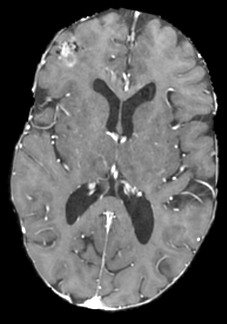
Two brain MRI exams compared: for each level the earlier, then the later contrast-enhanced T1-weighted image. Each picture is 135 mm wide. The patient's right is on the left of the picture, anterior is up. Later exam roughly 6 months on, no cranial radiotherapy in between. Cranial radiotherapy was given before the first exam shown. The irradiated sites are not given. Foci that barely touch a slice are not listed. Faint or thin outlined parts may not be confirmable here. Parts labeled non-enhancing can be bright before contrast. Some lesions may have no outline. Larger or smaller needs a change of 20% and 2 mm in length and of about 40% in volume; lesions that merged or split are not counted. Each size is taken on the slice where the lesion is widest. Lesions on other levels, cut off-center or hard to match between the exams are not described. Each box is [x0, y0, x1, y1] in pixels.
Level 1, earlier: no outline yet at the place of the later lesion.
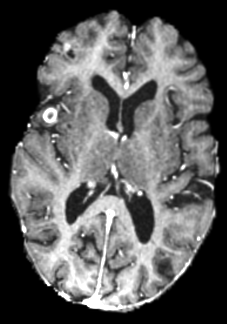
Level 1, later: the lesion in the right fronto-insular region is new, measuring 11 mm, box [42, 107, 56, 123].
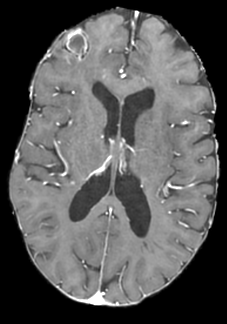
Level 2, earlier: lesion in the right frontal lobe, 22 mm, box [62, 29, 92, 61].
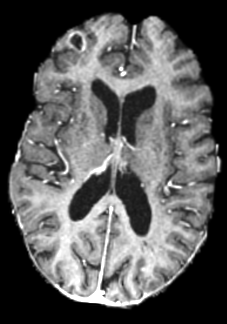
Level 2, later: the lesion in the right frontal lobe has shrunk from 22 to 14 mm (volume 2.9 to 0.90 mL), box [68, 30, 87, 53].
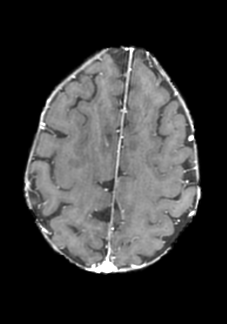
Level 3, earlier: no lesion outlined.
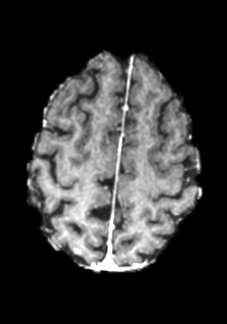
Level 3, later: the lesion in the right parietal lobe has newly appeared (6 mm), box [73, 248, 82, 256].
{"changes": "one smaller, two new"}